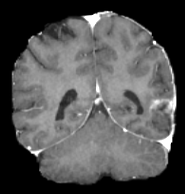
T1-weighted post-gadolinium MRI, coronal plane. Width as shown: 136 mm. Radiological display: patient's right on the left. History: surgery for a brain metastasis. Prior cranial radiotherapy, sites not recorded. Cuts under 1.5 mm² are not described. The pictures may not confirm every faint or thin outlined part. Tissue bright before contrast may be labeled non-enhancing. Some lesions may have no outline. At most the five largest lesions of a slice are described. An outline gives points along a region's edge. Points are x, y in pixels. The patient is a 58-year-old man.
- A resection cavity of 11 × 7 mm lies in the left temporal lobe. Position: outline 162,101 167,101 165,104 168,108 166,108 163,111 158,111 156,108 153,108 153,105 157,105.
- Enhancement along the surgical cavity in the left temporal lobe measures 20 × 14 mm. Position: outline 162,98 167,98 169,100 174,100 175,101 174,110 171,113 166,114 164,116 160,116 158,114 153,114 150,112 149,111 149,105 152,102 152,100 158,99 161,100, leaving out outline 163,101 167,101 165,104 167,108 163,111 159,111 156,108 153,108 153,106 156,106.